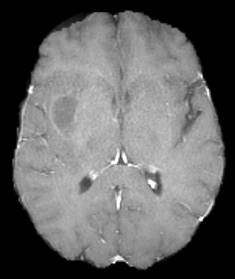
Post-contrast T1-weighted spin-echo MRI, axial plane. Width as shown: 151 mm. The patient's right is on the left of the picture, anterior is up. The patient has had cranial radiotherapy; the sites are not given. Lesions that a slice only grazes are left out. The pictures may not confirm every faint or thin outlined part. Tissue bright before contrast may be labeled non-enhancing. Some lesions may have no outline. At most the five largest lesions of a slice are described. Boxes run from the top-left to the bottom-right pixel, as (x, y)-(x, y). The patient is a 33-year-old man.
- A lesion, 33 × 21 mm, lies in the right cerebral hemisphere. Position: box (48, 88)-(81, 139).